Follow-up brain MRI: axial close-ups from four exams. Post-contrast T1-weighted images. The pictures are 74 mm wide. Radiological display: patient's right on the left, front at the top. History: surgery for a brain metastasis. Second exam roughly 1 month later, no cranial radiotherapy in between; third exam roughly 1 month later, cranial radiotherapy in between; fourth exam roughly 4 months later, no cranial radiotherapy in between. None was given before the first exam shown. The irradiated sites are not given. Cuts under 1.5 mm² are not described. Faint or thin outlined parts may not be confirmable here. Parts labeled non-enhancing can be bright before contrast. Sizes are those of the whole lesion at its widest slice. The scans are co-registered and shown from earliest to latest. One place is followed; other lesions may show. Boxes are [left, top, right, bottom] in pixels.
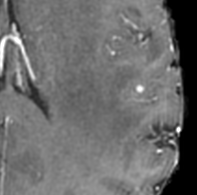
First exam: 4 mm, 0.04 mL, box [135, 83, 145, 94].
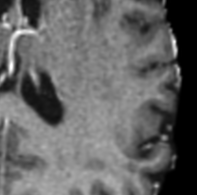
Second exam: no lesion outlined at this place.
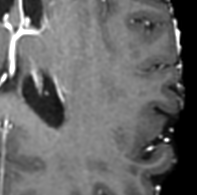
Third exam: no lesion outlined at this place.
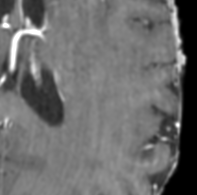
Fourth exam: no lesion outlined at this place.
{"lesion": "lesion in the left frontoparietal region", "second exam": "has no outline now; it measured 4 mm", "third exam": "still has no outline", "fourth exam": "still has no outline"}